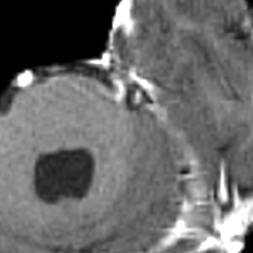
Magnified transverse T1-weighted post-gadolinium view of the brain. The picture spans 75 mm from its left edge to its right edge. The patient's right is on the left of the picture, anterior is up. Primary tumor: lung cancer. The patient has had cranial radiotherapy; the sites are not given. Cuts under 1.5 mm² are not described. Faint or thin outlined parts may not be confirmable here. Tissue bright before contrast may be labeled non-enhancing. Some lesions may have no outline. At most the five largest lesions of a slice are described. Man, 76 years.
{"lesion 1": "enhancing lesion in the left posterior fossa, 7 × 4 mm"}